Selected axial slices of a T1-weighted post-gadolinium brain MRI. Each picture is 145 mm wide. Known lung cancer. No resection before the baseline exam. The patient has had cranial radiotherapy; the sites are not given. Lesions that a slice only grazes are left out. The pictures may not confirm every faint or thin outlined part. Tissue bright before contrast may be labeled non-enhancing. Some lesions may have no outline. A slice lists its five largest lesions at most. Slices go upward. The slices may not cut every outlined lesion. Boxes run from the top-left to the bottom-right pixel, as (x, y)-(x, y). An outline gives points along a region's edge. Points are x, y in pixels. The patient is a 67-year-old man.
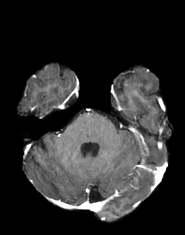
Slice 1: No metastasis is outlined at this level.
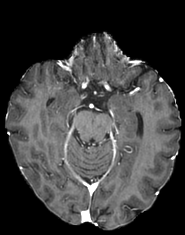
Slice 2: No metastasis is outlined at this level.
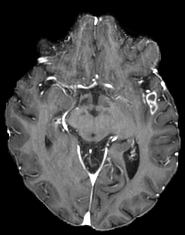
Slice 3: Enhancement along the surgical cavity in the left temporo-insular region, 20 × 10 mm, (151, 98).
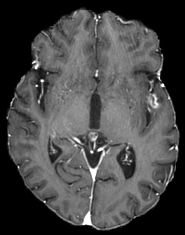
Slice 4: Enhancing tissue at the cavity margin in the left temporo-insular region, 13 × 10 mm, (152, 99); surgical cavity in the left frontotemporal region, 8 × 6 mm; (161, 98).
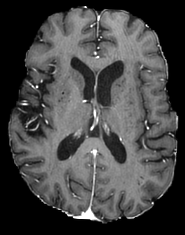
Slice 5: No lesion marked on this slice.
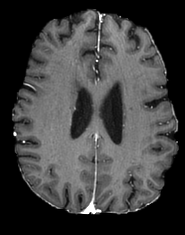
Slice 6: No metastasis recorded here.
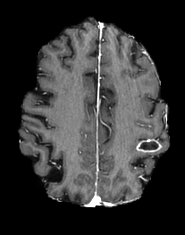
Slice 7: Centrally non-enhancing metastasis in the left frontoparietal region, 21 × 12 mm, (151, 145).
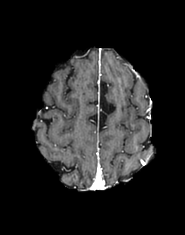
Slice 8: No metastasis is outlined at this level.
- A single metastasis is outlined in the left frontoparietal region: 21 × 12 mm, 2.1 mL.
- Surgical cavity in the left frontotemporal region, 7 × 6 mm, with 1.5 mL of enhancing tissue at its margin.